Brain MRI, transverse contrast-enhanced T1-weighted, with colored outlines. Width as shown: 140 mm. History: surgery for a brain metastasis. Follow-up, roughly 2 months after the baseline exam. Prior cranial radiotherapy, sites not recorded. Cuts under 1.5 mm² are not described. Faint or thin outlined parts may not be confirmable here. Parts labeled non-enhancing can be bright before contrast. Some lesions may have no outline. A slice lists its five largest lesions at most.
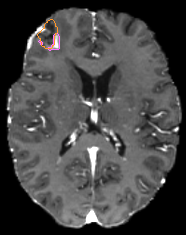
Magenta: tumor; orange: surgical cavity.
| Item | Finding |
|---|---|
| Cavity | in the right frontal lobe, 22 × 14 mm |
| Lesion 1 | enhancing tissue at the cavity margin in the right frontal lobe, 4 mm |
| Lesion 2 | enhancement along the surgical cavity in the right frontal lobe, 14 mm long and up to 5 mm thick |